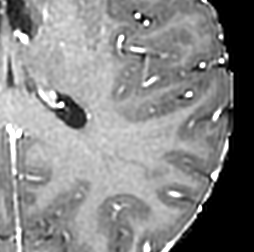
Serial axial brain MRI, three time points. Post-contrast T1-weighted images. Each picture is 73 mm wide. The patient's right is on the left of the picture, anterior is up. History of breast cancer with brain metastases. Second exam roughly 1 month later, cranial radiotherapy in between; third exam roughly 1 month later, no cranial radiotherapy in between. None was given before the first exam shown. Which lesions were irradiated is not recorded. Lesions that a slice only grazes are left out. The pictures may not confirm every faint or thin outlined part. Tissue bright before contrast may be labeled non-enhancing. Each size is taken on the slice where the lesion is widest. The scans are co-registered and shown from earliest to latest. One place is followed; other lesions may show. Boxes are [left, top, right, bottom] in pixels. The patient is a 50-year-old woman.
First exam: no lesion outlined at this place.
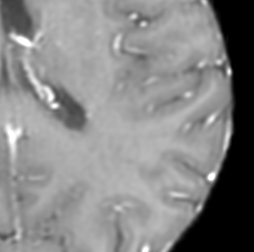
Second exam: no lesion outlined at this place.
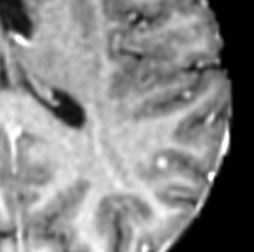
Third exam: 5 mm, 0.04 mL, faint, box [155, 155, 168, 170].
- Target: a metastasis in the left temporoparietal region.
- On the second exam, it has no outline yet.
- On the third exam, it has newly appeared (5 mm).